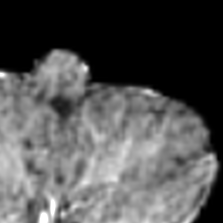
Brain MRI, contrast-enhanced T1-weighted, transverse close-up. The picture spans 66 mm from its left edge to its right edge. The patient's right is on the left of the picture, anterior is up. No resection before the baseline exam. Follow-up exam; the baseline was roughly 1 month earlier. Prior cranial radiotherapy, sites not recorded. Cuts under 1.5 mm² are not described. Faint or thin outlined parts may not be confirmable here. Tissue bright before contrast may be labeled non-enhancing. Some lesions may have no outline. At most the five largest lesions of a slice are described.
Findings: An enhancing metastasis, 4 mm, lies in the left cerebellar hemisphere.
Impression: Enhancing lesion in the left cerebellar hemisphere.